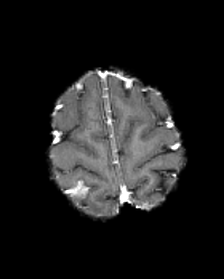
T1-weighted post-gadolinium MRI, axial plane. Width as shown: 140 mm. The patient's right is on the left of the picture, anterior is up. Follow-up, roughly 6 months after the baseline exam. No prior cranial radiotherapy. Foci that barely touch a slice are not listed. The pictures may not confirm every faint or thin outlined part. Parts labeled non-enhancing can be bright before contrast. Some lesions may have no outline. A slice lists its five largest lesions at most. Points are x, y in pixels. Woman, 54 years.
{"lesion 1": "enhancing metastasis in the right parietal lobe, 13 × 11 mm; (79, 190)"}